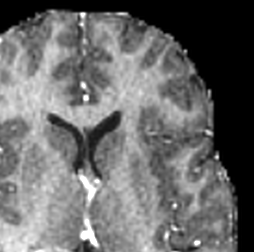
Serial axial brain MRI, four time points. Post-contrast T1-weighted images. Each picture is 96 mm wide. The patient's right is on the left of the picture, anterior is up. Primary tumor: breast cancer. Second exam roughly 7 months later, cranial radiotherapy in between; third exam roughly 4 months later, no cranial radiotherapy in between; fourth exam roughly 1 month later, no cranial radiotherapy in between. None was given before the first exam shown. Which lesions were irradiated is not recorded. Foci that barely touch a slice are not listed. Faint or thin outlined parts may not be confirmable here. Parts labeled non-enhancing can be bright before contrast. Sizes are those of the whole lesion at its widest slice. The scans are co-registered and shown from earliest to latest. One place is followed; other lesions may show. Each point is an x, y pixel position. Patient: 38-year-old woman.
First exam: no lesion outlined at this place.
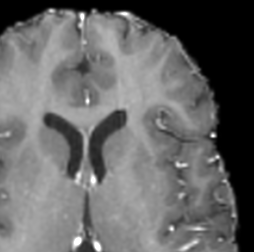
Second exam: no lesion outlined at this place.
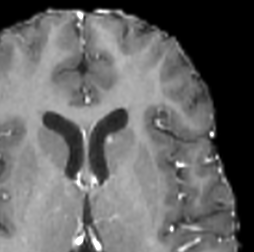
Third exam: 3 mm, 0.02 mL, (109, 137).
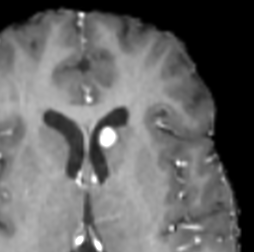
Fourth exam: 10 × 8 mm, 0.30 mL, (109, 135).
Findings: The images follow a metastasis in the left cerebral hemisphere. On the second exam, it has no outline yet. On the third exam, it is new, measuring 3 mm. On the fourth exam, it increased from 3 to 10 mm (volume 0.02 to 0.30 mL).
Impression: New lesion in the left cerebral hemisphere.